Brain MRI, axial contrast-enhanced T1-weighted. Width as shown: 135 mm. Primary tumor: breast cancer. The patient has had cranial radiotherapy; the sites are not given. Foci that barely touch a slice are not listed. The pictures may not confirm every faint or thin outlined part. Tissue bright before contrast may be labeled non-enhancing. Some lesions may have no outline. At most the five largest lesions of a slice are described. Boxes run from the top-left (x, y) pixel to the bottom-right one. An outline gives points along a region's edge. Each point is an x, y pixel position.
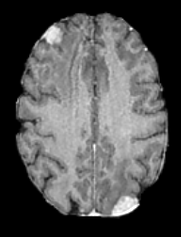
Findings: A metastatic lesion, 15 × 14 mm, lies in the right frontal lobe. Location in the picture: outline 51,25 56,25 63,32 63,35 61,36 60,44 53,44 52,45 47,43 44,38 45,31. A poorly enhancing lesion, 2 mm, lies in the right frontal lobe. Position: box (55, 73) to (57, 76). There is a metastasis in the right parieto-occipital region, measuring 2 mm. Position: box (81, 210) to (84, 212). An enhancing lesion, 23 × 15 mm, lies in the left parieto-occipital region. Location in the picture: outline 120,196 132,196 134,198 137,198 138,207 129,214 122,216 111,216 111,211 113,210 114,205 117,203. There is a lesion in the left frontoparietal region, measuring 10 × 8 mm. It barely stands out from the surrounding brain here. In the picture: outline 120,127 123,127 126,131 127,129 132,129 132,132 129,135 121,136 119,131.
Impression: Multiple brain metastases.